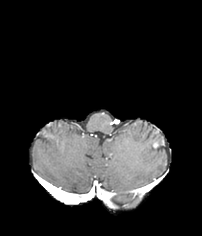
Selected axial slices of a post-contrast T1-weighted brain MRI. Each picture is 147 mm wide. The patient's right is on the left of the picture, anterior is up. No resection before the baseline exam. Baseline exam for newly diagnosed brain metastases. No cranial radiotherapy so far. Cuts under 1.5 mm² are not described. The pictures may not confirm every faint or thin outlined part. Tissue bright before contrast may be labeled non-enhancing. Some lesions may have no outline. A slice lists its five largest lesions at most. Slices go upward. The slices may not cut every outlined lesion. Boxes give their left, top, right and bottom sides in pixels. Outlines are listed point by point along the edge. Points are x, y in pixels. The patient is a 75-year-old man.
Slice 1: Enhancing nodule at the surface of the right cerebellar hemisphere, 4 mm; poorly enhancing lesion in the right cerebellar hemisphere, 2 mm, box left=49, top=135, right=52, bottom=137; enhancing nodule in the left posterior fossa, 3 mm; enhancing metastasis in the left cerebellar hemisphere, 2 mm; metastasis in the left cerebellar hemisphere, 5 × 5 mm.
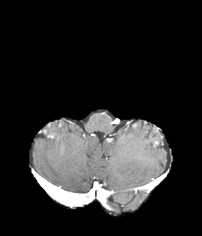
Slice 2: Enhancing metastasis in the right cerebellar hemisphere, 3 mm; enhancing lesion in the right cerebellar hemisphere, 5 × 4 mm; enhancing lesion at the surface of the right cerebellar hemisphere, 4 mm; enhancing nodule in the left posterior fossa, 5 × 4 mm; enhancing nodule in the left cerebellar hemisphere, 5 × 4 mm (seven outlined lesions in all).
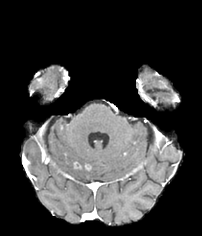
Slice 3: Poorly enhancing lesion in the right cerebellar hemisphere, 3 mm, box left=49, top=141, right=53, bottom=144; enhancing lesion in the right cerebellar hemisphere, 4 mm; enhancing lesion in the right cerebellar hemisphere, 8 × 6 mm; enhancing metastasis in the right medial cerebellum, 6 × 5 mm; metastasis in the left cerebellar hemisphere, 2 mm (seven outlined lesions in all).
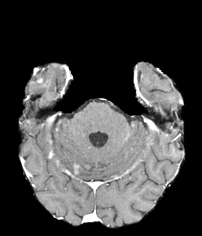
Slice 4: Enhancing nodule in the right temporal lobe, 3 mm; enhancing nodule in the right cerebellar hemisphere, 3 mm; enhancing lesion in the right cerebellar hemisphere, 8 × 6 mm in two parts; faint lesion in the left cerebellar hemisphere, 8 × 3 mm, outline (128, 133) (130, 135) (128, 140) (123, 142) (123, 140) (126, 137); enhancing nodule in the left temporal lobe, 2 mm.
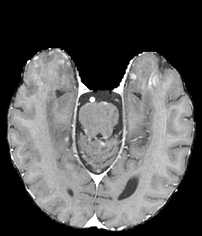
Slice 5: Enhancing metastasis in the right temporal lobe, 4 mm; plaque-like enhancing deposit over the right temporal region, 14 mm from end to end in three parts; enhancing metastasis in the right posterior fossa, 3 mm; enhancing lesion near the midline, 4 mm; enhancing nodule in the left temporal lobe, 3 mm (seven outlined lesions in all).
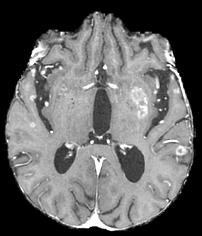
Slice 6: Enhancing metastasis in the right temporal lobe, 5 mm; enhancing nodule in the right temporal lobe, 4 mm; metastasis in the right temporal lobe, 4 mm; enhancing metastasis in the left subinsular region, 23 × 12 mm; enhancing nodule in the left temporal lobe, 9 × 8 mm (eight outlined lesions in all).
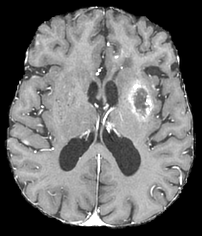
Slice 7: Enhancing lesion in the right temporoparietal region, 6 × 4 mm; enhancing metastasis in the right frontal lobe, 2 mm; faint lesion in the paramedian frontal region, 3 mm, box left=106, top=10, right=109, bottom=13; enhancing mass in the left subinsular region, 31 × 18 mm; enhancing nodule in the left fronto-insular region, 3 mm.
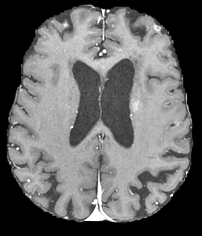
Slice 8: Metastasis in the right frontal lobe, 3 mm; metastasis in the left subinsular region, 2 mm; enhancing metastasis in the left frontal lobe, 7 × 5 mm; poorly enhancing lesion in the left frontoparietal region, 2 mm, box left=177, top=123, right=179, bottom=125.
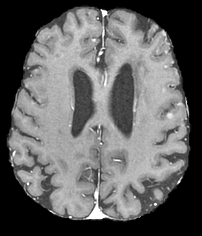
Slice 9: Plaque-like enhancing deposit over the left frontal region, 12 mm from end to end in two parts; lesion in the left frontal lobe, 4 mm, box left=162, top=88, right=166, bottom=93; enhancing nodule in the left frontal lobe, 3 mm; enhancing nodule in the left frontal lobe, 6 × 5 mm; metastasis in the left frontal lobe, 3 mm (12 outlined lesions in all).
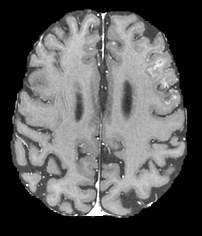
Slice 10: Enhancing lesion in the left frontal lobe, 3 mm; enhancing metastasis in the left frontal lobe, 15 × 7 mm in two parts; enhancing metastasis in the left frontal lobe, 14 × 6 mm in two parts; poorly enhancing lesion in the left frontal lobe, 5 mm, box left=164, top=101, right=170, bottom=105; metastasis in the left frontal lobe, 3 mm (eight outlined lesions in all).
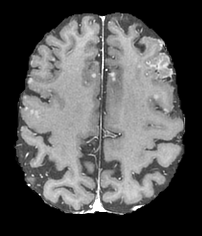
Slice 11: Metastasis in the right frontal lobe, 12 × 5 mm in three parts; enhancing nodule in the right frontal lobe, 5 × 4 mm; enhancing mass in the left frontal lobe, 24 × 11 mm in four parts; metastatic lesion in the left frontal lobe, 6 × 4 mm; enhancing metastasis in the left frontal lobe, 11 × 6 mm (nine outlined lesions in all).
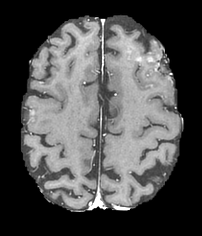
Slice 12: Enhancing lesion in the right frontal lobe, 2 mm; metastasis in the right frontal lobe, 2 mm; enhancing metastasis in the left frontal lobe, 29 × 18 mm in six parts; faint lesion in the left frontal lobe, 2 mm, box left=161, top=96, right=163, bottom=98; enhancing metastasis in the left frontal lobe, 5 mm.
Outlined metastases on these slices: 67. The largest by volume lies in the left subinsular region and measures 31 × 18 mm.